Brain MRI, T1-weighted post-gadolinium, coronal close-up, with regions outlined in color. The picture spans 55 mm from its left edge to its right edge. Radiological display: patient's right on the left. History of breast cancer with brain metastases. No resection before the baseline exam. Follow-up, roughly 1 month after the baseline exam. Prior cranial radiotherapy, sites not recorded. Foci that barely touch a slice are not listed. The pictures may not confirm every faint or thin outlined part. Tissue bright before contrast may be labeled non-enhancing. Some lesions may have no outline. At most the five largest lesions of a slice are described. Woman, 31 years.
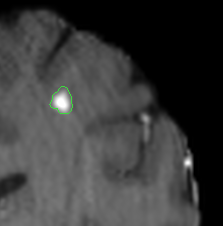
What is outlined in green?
An enhancing lesion, 7 × 6 mm, lies in the left frontal lobe.